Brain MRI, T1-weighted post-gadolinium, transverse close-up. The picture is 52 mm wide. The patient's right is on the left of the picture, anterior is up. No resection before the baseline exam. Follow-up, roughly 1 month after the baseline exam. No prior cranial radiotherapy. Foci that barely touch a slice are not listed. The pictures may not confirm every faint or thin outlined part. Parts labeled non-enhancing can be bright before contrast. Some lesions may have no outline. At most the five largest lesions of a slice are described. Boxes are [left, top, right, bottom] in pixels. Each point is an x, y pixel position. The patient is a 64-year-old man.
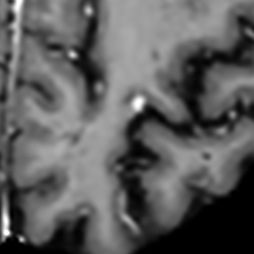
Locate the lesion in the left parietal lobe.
Box [129, 94, 146, 112].
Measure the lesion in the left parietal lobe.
About 4 mm.
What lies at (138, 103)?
An enhancing nodule in the left parietal lobe measures 4 mm.